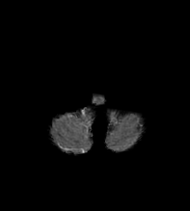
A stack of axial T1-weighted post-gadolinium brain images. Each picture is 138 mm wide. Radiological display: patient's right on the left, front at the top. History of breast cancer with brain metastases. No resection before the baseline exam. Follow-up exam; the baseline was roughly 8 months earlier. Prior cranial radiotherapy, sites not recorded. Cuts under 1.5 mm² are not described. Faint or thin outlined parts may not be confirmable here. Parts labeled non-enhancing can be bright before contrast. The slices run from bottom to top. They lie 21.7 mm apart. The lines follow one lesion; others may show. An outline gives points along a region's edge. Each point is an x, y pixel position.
Slice 1: the lesion has no outline here.
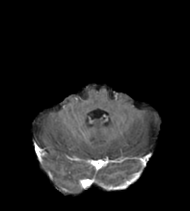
Slice 2: 36 mm from end to end in two parts, parts at outline (137, 171) (141, 171) (139, 177) (137, 179) (135, 179) (133, 182) (129, 184) (124, 189) (116, 189) (115, 190) (104, 189) (101, 186) (99, 186) (102, 183) (110, 185) (120, 185) (131, 177) (131, 178) (132, 174) and outline (144, 166) (144, 168) (143, 169) (142, 170) (142, 167).
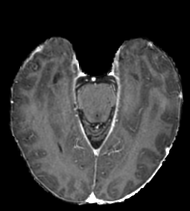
Slice 3: 60 mm long and up to 4 mm thick, (132, 193).
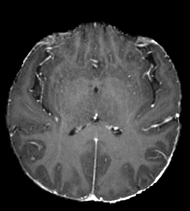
Slice 4: 75 mm long and up to 3 mm thick, outline (179, 131) (177, 144) (175, 146) (175, 151) (171, 158) (169, 166) (157, 182) (145, 191) (143, 191) (132, 198) (112, 203) (104, 201) (109, 201) (117, 199) (120, 197) (130, 196) (139, 190) (143, 189) (146, 186) (148, 186) (153, 181) (155, 177) (161, 172) (166, 164) (169, 158) (169, 155) (174, 146) (173, 143) (175, 140) (175, 136).
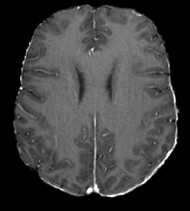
Slice 5: 112 mm long and up to 3 mm thick, (167, 154).
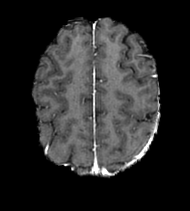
Slice 6: 74 mm from end to end in three parts, parts at outline (117, 170) (119, 171) (119, 173) (115, 174) and outline (157, 96) (160, 97) (160, 120) (158, 122) (157, 132) (153, 136) (153, 141) (149, 146) (149, 149) (146, 154) (131, 167) (125, 169) (124, 171) (120, 170) (125, 163) (134, 160) (148, 142) (157, 116) and outline (158, 87) (160, 87) (158, 89).
{"lesion": "plaque-like enhancing deposit over the left cerebral hemisphere", "size": "112 mm in the axial plane and 109 mm in height, 15 mL"}